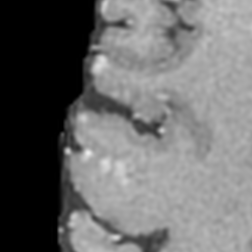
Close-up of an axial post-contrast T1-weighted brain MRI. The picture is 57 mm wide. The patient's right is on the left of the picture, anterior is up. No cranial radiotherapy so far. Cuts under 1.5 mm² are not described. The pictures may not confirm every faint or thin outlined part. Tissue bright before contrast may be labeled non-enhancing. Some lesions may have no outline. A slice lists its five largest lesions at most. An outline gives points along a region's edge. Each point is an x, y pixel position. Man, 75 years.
{"lesion 1": "lesion in the right frontal lobe, 12 × 4 mm in three parts, faint; parts at outline 86,148 93,152 91,158 82,156 and outline 106,156 112,159 108,171 100,164 and outline 119,163 124,163 126,165 125,185 120,184 120,179 117,175 117,165", "lesion 2": "enhancing lesion in the right frontal lobe, 5 × 4 mm; outline 96,54 104,54 111,66 99,76 91,72"}